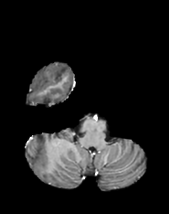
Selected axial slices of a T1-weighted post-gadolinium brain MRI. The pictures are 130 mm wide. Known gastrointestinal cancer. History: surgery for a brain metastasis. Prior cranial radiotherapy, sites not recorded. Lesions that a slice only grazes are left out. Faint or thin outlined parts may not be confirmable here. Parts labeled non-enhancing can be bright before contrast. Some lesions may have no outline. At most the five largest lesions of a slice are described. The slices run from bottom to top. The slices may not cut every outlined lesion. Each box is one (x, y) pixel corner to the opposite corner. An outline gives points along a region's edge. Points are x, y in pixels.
Slice 1: No lesion marked on this slice.
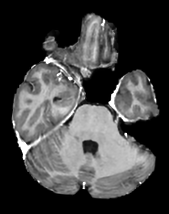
Slice 2: No metastasis is outlined at this level.
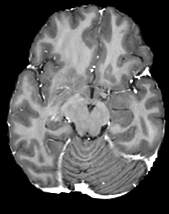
Slice 3: No lesion marked on this slice.
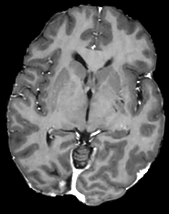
Slice 4: Enhancement along the surgical cavity near the tentorium on the right, 11 × 6 mm, box (59, 180) to (66, 194); surgical cavity near the tentorium on the right, 14 × 8 mm; box (62, 178) to (72, 195).
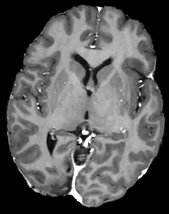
Slice 5: Surgical cavity near the tentorium on the right, 16 × 9 mm; box (61, 178) to (72, 196).
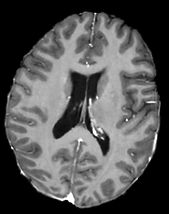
Slice 6: No metastasis recorded here.
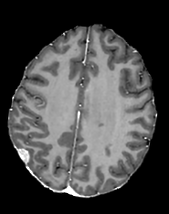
Slice 7: Metastatic lesion in the right parieto-occipital region, 16 × 8 mm, box (15, 146) to (29, 164).
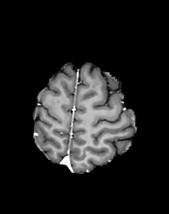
Slice 8: No lesion marked on this slice.
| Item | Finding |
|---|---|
| Metastasis | single, 16 × 8 mm in the right parieto-occipital region, 0.59 mL |
| Cavity | near the tentorium on the right, 16 × 9 mm, with 0.11 mL of enhancing tissue at its margin |